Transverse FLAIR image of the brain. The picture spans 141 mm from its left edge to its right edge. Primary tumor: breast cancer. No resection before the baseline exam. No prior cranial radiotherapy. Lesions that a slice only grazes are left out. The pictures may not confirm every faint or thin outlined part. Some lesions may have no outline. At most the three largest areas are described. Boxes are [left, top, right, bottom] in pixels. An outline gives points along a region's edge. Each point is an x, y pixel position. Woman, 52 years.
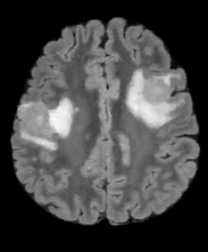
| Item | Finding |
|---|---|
| Edema 1 | 43 × 42 mm in the left frontal lobe; box [126, 69, 183, 128] |
| Edema 2 | 44 × 39 mm in the right frontoparietal region; outline 63,97 68,97 73,102 75,108 74,122 66,139 57,135 52,139 57,143 56,150 46,150 20,139 20,128 30,136 37,139 47,138 53,130 50,123 50,115 46,109 40,105 33,105 19,111 20,105 23,102 42,100 52,108 |